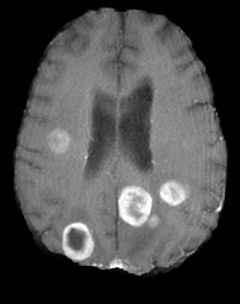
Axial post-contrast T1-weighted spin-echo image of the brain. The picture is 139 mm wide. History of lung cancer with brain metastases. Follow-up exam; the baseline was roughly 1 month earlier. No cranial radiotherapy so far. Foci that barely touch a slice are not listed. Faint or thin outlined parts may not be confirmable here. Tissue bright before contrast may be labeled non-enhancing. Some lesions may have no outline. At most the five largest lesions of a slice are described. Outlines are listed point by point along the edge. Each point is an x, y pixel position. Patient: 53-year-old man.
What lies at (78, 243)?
In the right parietal lobe there is an enhancing mass, 23 × 19 mm. A non-enhancing core lies within it.
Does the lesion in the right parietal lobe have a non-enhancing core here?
Yes, a non-enhancing core is outlined in it.